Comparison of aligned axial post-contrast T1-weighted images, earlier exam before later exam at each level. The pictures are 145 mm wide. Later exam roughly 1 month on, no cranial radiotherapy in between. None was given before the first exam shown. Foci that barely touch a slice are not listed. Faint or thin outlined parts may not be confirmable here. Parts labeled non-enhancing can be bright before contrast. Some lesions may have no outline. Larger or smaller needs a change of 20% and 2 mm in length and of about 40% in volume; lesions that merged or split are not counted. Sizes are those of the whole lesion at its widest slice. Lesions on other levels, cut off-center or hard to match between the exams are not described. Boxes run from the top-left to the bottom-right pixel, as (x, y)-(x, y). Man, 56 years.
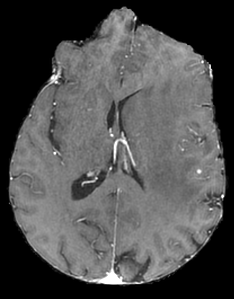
Level 1, earlier: lesion in the left frontoparietal region, 4 mm, box (196, 168)-(202, 174).
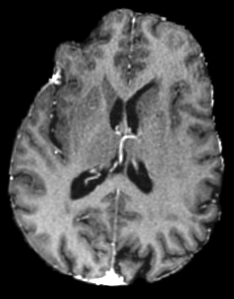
Level 1, later: the lesion in the left frontoparietal region is no longer outlined (previously 4 mm).
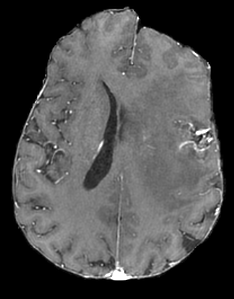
Level 2, earlier: enhancing tissue at the cavity margin in the left frontal lobe, 7 mm, box (178, 142)-(187, 150).
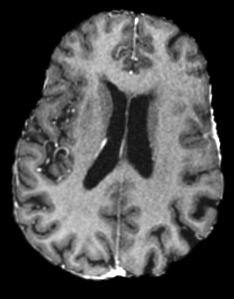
Level 2, later: the enhancing tissue at the cavity margin in the left frontal lobe has no outline now; it measured 7 mm.
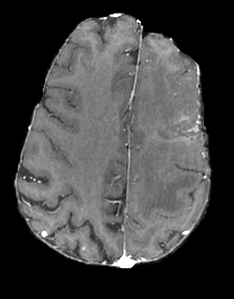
Level 3, earlier: lesion at the surface of the right frontal region, 9 mm, box (109, 12)-(121, 17); lesion in the right parietal lobe, 5 mm, box (40, 230)-(48, 238); lesion in the right parietal lobe, 5 mm, box (82, 246)-(86, 250); enhancing tissue at the cavity margin in the left frontal lobe, 7 mm, faint, box (178, 116)-(189, 122).
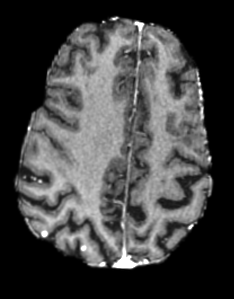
Level 3, later: the lesion at the surface of the right frontal region measures 8 mm, previously 9 mm (volume 0.19 to 0.17 mL), parts at box (107, 11)-(117, 17) and box (113, 18)-(115, 20); the lesion in the right parietal lobe measures about the same, 6 mm, box (42, 230)-(48, 238); the lesion in the right parietal lobe measures about the same, 6 mm, box (81, 245)-(87, 251); the enhancing tissue at the cavity margin in the left frontal lobe has no outline now; it measured 7 mm.
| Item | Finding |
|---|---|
| Changes | two stable, three no longer outlined |